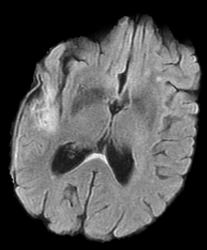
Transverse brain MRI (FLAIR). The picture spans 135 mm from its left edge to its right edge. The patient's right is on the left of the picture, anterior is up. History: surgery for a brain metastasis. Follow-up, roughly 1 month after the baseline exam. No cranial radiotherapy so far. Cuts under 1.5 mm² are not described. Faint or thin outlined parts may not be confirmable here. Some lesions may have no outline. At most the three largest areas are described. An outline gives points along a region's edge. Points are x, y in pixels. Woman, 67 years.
{"edema 1": "29 × 12 mm in the right temporal lobe; outline 48,87 53,89 55,97 53,101 50,100 48,102 48,107 56,113 56,125 53,131 47,131 41,128 38,121 42,120 46,124 47,123 47,122 44,120 44,112 46,109 46,92"}